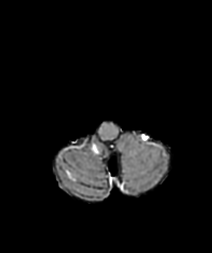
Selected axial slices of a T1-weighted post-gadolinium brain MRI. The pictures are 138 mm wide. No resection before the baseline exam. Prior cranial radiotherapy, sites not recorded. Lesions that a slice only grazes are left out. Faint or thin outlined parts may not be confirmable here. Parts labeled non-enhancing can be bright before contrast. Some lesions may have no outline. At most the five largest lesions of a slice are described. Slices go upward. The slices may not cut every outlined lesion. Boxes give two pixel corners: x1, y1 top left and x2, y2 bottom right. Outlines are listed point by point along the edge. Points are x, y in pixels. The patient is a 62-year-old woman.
Slice 1: Metastasis in the right cerebellar hemisphere, 4 mm; enhancing metastasis in the right medial cerebellum, 7 × 4 mm.
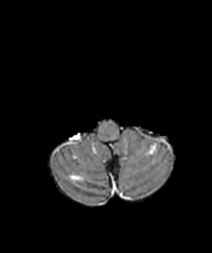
Slice 2: Enhancing lesion in the right cerebellar hemisphere, 8 × 3 mm; metastasis in the right cerebellar hemisphere, 3 mm; metastasis in the right medial cerebellum, 4 mm; metastasis in the left cerebellar hemisphere, 8 × 6 mm.
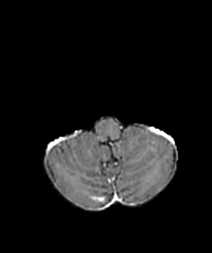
Slice 3: Enhancing lesion in the right cerebellar hemisphere, 9 × 5 mm.
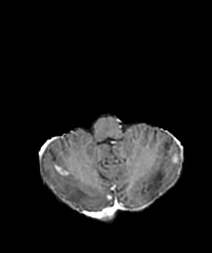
Slice 4: Metastasis in the right cerebellar hemisphere, 11 × 4 mm; metastatic lesion in the right cerebellar hemisphere, 5 mm; enhancing nodule in the left cerebellar hemisphere, 7 × 5 mm.
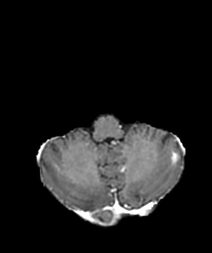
Slice 5: Lesion in the right cerebellar hemisphere, 5 mm, outline 55,165 57,165 57,166 60,168 60,171 57,170 57,168; enhancing lesion in the right cerebellar hemisphere, 2 mm; metastatic lesion in the left medial cerebellum, 4 mm; enhancing metastasis in the left cerebellar hemisphere, 8 × 7 mm.
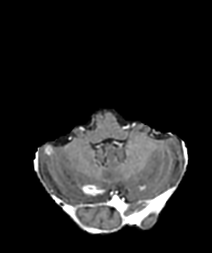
Slice 6: Enhancing nodule in the right cerebellar hemisphere, 6 × 6 mm; metastasis in the right cerebellar hemisphere, 15 × 8 mm; enhancing nodule in the left cerebellar hemisphere, 6 × 4 mm.
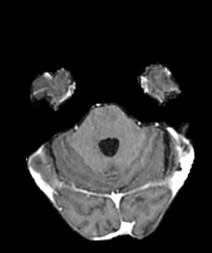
Slice 7: Lesion in the right occipital region, 3 mm, box x1=93 y1=232 x2=97 y2=235.
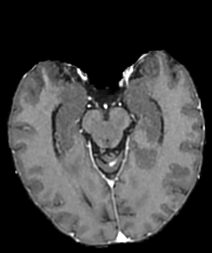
Slice 8: Enhancing metastasis in the cerebellum near the midline, 6 × 4 mm.
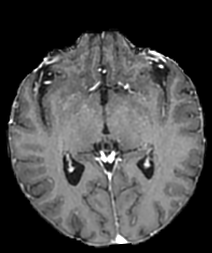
Slice 9: Poorly enhancing lesion in the right parieto-occipital region, 2 mm, box x1=76 y1=212 x2=78 y2=214.
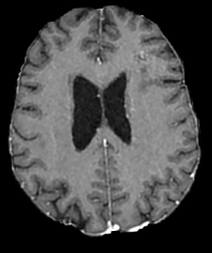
Slice 10: Faint lesion in the left frontal lobe, 5 mm in two parts, parts at box x1=140 y1=51 x2=144 y2=54 and box x1=141 y1=55 x2=144 y2=58.
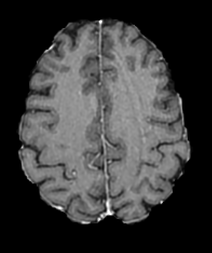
Slice 11: No lesion marked on this slice.
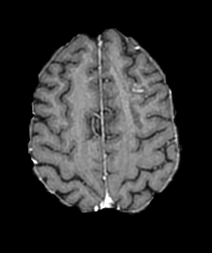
Slice 12: Enhancing lesion in the left frontal lobe, 8 × 6 mm.
Findings: Outlined metastases on these slices: 16. The largest by volume lies in the right cerebellar hemisphere and measures 15 × 8 mm.
Impression: Multiple brain metastases.